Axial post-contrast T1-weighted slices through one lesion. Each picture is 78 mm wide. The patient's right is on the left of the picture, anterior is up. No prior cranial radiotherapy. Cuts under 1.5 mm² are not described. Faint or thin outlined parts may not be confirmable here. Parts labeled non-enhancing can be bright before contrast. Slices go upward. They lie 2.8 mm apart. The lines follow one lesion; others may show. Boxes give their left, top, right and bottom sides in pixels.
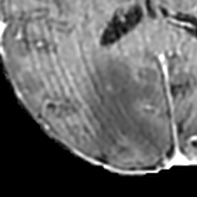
Slice 1: the lesion has no outline here.
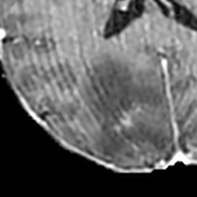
Slice 2: 10 × 7 mm, box left=113, top=112, right=134, bottom=132.
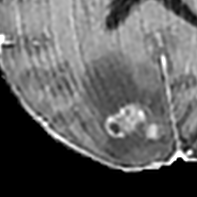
Slice 3: 23 × 16 mm, with a non-enhancing core, box left=104, top=104, right=161, bottom=140.
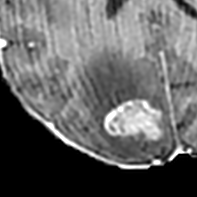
Slice 4: 25 × 18 mm, box left=104, top=98, right=164, bottom=141.
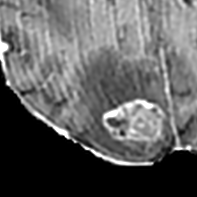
Slice 5: 26 × 19 mm, with a non-enhancing core, box left=102, top=98, right=166, bottom=143.
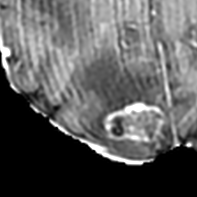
Slice 6: 25 × 18 mm, with a non-enhancing core, box left=104, top=100, right=166, bottom=143.
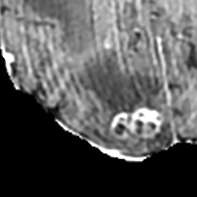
Slice 7: 23 × 15 mm, box left=109, top=106, right=165, bottom=140.
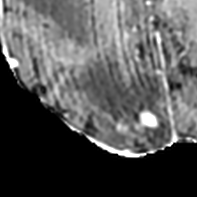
Slice 8: 17 × 8 mm in two parts, parts at box left=116, top=121, right=129, bottom=133 and box left=134, top=109, right=159, bottom=131.
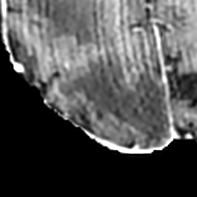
Slice 9: the lesion has no outline here.
Findings: There is a metastasis in the right parieto-occipital region. Overall size: 26 × 19 mm axially, 20 mm craniocaudally; volume 4.2 mL. The non-enhancing core makes up 9% of its volume.